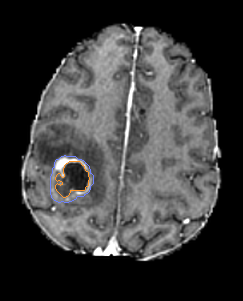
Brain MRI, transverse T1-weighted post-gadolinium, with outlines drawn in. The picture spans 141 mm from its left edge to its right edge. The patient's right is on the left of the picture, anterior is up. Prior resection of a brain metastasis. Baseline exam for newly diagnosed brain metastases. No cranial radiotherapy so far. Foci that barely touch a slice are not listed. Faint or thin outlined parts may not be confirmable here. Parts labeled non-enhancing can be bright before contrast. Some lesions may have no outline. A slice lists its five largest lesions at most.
Blue: tumor; orange: non-enhancing core.
{"lesion 1": "centrally non-enhancing metastasis in the right frontoparietal region, 28 × 26 mm, rim-enhancing"}